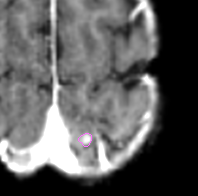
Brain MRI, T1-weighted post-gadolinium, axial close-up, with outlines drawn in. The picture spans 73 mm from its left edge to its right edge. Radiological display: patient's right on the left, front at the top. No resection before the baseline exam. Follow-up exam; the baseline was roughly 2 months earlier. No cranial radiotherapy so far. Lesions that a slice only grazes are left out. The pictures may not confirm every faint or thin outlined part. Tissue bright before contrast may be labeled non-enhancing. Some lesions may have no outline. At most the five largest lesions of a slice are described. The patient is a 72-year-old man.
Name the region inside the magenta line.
An enhancing metastasis, 5 mm, lies in the left frontoparietal region.